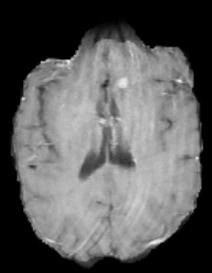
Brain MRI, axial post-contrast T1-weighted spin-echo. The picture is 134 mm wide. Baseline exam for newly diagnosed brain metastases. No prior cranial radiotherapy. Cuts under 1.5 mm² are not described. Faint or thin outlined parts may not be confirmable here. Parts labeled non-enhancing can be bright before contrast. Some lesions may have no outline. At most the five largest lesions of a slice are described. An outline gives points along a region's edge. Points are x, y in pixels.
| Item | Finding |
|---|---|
| Lesion 1 | enhancing lesion in the left cerebral hemisphere, 8 × 8 mm; outline 123,76 131,78 130,89 118,86 |